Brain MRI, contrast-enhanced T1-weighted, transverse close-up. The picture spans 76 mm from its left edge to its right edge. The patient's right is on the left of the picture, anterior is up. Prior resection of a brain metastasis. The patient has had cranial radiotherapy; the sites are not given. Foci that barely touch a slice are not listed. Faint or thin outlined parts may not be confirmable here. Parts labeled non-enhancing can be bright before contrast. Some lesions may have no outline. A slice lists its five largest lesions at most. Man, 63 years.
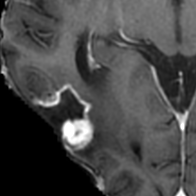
There is a surgical cavity in the right cerebral hemisphere, 20 × 16 mm on this slice. There is enhancement along the surgical cavity in the right cerebral hemisphere, measuring 28 × 21 mm.